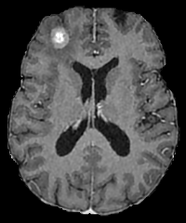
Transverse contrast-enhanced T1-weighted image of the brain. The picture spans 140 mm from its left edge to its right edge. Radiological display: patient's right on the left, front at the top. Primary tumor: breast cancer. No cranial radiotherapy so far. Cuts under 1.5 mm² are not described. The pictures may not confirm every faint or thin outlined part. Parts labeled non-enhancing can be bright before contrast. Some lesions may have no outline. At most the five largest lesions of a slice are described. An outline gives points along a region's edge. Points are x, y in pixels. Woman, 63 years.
In the right frontal lobe there is a metastasis, 17 × 15 mm. In the picture: outline 59,26 64,27 69,34 69,43 64,48 53,47 51,41 52,30.